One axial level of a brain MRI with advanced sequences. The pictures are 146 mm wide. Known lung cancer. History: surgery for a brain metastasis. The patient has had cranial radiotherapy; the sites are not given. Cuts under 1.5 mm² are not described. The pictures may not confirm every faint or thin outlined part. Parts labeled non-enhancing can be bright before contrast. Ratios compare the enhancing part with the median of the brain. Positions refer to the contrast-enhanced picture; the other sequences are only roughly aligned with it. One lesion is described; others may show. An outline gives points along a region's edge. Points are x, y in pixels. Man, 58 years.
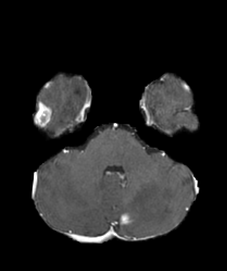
T1-weighted post-gadolinium image.
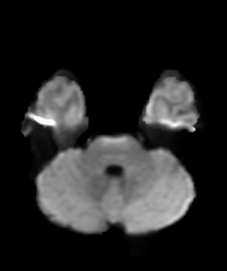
Diffusion-weighted image.
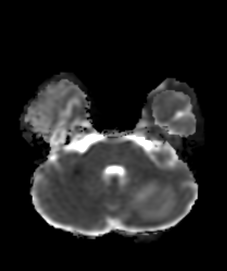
ADC map.
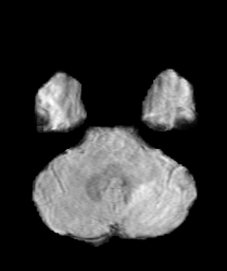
Susceptibility-weighted image.
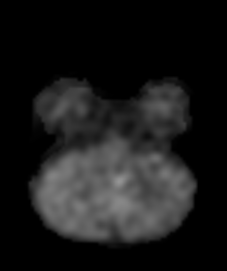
ASL perfusion image.
In the right temporal lobe there is an enhancing metastasis, 17 × 13 mm. It is partly non-enhancing. Location in the picture: outline 39,102 43,102 52,108 51,121 46,127 39,127 35,123 35,114 37,111 37,104. The ADC of the enhancing part is about 1.4 times that of brain. The ASL signal of the enhancing part is about 0.5 times that of brain.